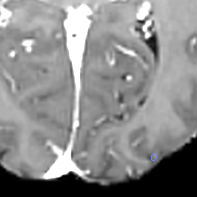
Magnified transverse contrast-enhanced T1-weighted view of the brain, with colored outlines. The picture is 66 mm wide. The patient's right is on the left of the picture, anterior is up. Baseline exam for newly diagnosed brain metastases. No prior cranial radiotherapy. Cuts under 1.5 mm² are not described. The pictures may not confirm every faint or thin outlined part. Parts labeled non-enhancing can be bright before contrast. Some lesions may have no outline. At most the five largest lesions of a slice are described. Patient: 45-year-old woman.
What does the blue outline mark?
A faint lesion, 2 mm, lies in the left occipital lobe.